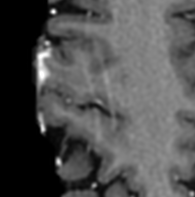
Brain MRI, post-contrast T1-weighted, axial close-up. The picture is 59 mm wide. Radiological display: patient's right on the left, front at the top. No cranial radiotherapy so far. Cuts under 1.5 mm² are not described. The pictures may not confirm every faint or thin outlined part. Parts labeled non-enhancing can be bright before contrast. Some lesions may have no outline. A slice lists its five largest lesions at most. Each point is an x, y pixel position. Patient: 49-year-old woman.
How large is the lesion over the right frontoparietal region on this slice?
About 10 × 5 mm.
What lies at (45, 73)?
Over the right frontoparietal region there is enhancing tissue at the cavity margin, 10 × 5 mm.
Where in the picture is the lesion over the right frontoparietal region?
(45, 73).